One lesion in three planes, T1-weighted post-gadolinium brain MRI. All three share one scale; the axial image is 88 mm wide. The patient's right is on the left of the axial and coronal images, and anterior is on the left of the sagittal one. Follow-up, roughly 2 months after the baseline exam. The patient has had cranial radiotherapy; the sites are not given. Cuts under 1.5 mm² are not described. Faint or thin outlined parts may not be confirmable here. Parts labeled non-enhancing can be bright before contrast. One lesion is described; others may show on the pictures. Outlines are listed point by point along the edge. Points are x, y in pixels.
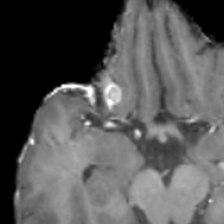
Axial: 10 × 8 mm, outline 109,82 121,87 121,101 111,106 103,100 103,89.
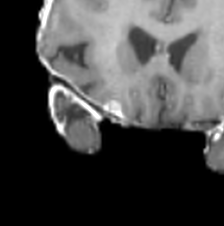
Coronal: 8 × 6 mm, outline 109,100 116,100 120,103 121,112 109,113 103,110 102,105.
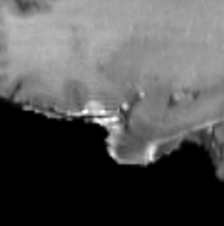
Sagittal: 9 × 6 mm, outline 88,100 99,100 105,106 105,112 83,112.
The images show a metastasis in the right frontal lobe. Overall size: 10 × 8 mm axially, 5 mm craniocaudally; volume 0.19 mL.